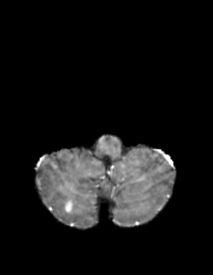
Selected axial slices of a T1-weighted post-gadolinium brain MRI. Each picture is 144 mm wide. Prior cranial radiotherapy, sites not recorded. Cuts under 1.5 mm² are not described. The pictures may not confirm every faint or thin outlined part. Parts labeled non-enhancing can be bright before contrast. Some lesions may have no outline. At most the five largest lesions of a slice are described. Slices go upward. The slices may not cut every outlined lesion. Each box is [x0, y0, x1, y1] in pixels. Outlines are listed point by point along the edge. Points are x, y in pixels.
Slice 1: Enhancing nodule in the right cerebellar hemisphere, 10 × 7 mm, outline 68,200 73,201 73,213 72,214 67,214 64,210 64,204.
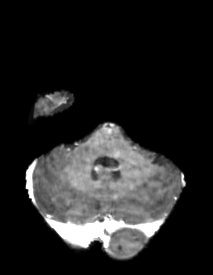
Slice 2: No metastasis is outlined at this level.
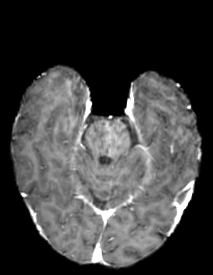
Slice 3: No metastasis is outlined at this level.
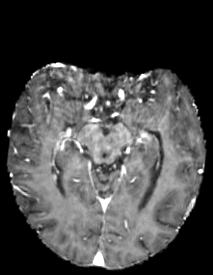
Slice 4: No metastasis recorded here.
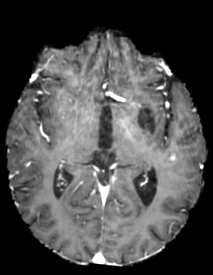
Slice 5: Enhancing metastasis in the left temporal lobe, 7 × 6 mm, outline 173,152 176,153 176,161 174,162 168,161 168,157.
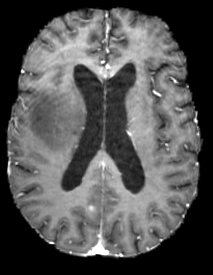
Slice 6: Enhancing nodule in the right parietal lobe, 6 × 5 mm, outline 92,204 96,208 93,213 88,210 88,206.
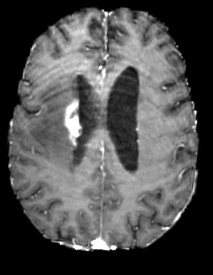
Slice 7: Enhancing lesion in the right cerebral hemisphere, 33 × 15 mm, outline 75,98 80,100 80,106 84,110 83,130 77,147 70,144 67,130 62,125 64,107.
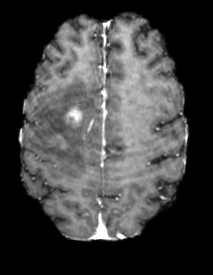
Slice 8: Enhancing mass in the right cerebral hemisphere, 14 × 14 mm, outline 72,107 78,107 83,112 83,120 79,126 70,125 64,120 67,111.
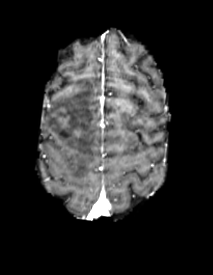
Slice 9: No metastasis recorded here.
Number of metastases: four; total tumor volume 6.3 mL. The largest by volume, 33 × 15 mm, is in the right cerebral hemisphere. Three lie above the tentorium and one below it.